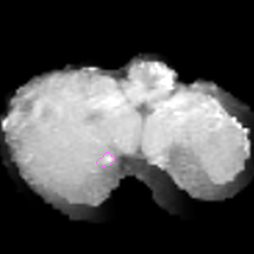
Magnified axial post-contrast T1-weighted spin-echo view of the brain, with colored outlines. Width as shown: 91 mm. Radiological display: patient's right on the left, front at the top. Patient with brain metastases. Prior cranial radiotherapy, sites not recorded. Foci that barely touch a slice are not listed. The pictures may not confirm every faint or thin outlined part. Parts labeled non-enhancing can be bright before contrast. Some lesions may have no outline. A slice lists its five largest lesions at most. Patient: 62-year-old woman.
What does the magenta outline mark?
In the right medial cerebellum there is a lesion, 6 × 4 mm. Its enhancement is faint at this level.